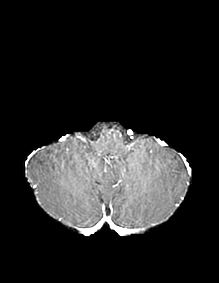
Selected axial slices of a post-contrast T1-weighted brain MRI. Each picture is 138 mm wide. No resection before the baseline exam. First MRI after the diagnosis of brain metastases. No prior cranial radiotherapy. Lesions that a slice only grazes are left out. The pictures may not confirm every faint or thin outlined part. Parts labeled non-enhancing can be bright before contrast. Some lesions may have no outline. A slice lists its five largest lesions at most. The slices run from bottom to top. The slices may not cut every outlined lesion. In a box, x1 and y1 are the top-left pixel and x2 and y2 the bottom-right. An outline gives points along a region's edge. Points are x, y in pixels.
Slice 1: No metastasis is outlined at this level.
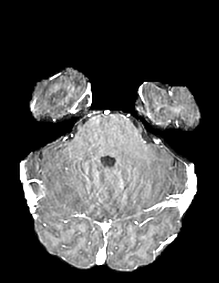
Slice 2: No metastasis recorded here.
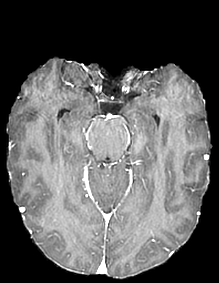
Slice 3: No lesion marked on this slice.
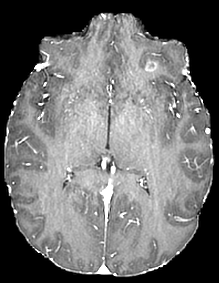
Slice 4: Enhancing nodule in the left frontal lobe, 10 × 8 mm, (150, 66).
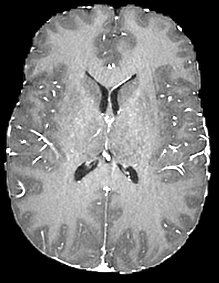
Slice 5: Faint lesion in the right subinsular region, 3 mm, (70, 75).
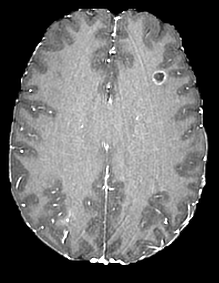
Slice 6: Metastasis in the left frontal lobe, 11 × 10 mm, (158, 77).
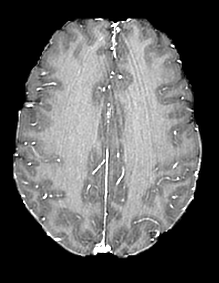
Slice 7: No metastasis recorded here.
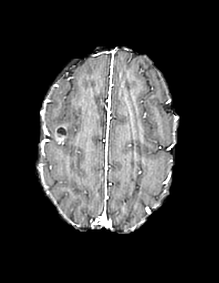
Slice 8: Enhancing lesion in the right frontal lobe, 13 × 9 mm, (61, 131).
Findings: The exam shows four outlined metastases, 1.2 mL in all. The largest by volume, 13 × 9 mm, is in the right frontal lobe.
Impression: Multiple brain metastases.